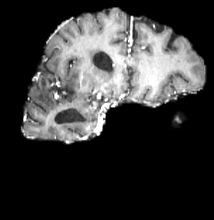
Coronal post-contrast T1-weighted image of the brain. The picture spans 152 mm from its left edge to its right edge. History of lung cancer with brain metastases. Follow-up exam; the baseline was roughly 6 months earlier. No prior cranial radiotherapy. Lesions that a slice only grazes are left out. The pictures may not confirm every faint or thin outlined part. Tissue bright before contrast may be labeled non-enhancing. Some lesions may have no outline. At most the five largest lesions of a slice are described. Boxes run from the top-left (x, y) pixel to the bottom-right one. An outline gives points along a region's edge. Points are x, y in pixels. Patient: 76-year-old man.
Findings: Postoperative cavity in the right cerebral hemisphere, 17 × 9 mm. Position: outline 52,86 58,87 66,86 68,88 72,88 71,89 75,94 70,99 64,99. In the right cerebral hemisphere there is enhancing tissue at the cavity margin, 4 mm. In the picture: box (62, 91) to (67, 95).
Impression: Enhancement along the surgical cavity in the right cerebral hemisphere.